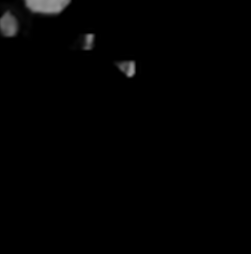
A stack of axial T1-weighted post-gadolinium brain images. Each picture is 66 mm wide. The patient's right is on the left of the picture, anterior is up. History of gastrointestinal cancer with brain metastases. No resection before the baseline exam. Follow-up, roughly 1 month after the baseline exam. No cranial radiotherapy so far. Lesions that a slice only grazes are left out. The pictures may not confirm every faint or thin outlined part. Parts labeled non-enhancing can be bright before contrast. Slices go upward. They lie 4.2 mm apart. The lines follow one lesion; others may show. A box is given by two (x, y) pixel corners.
Slice 1: the lesion has no outline here.
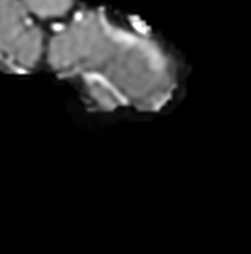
Slice 2: 6 × 3 mm, box (85, 71)-(107, 85).
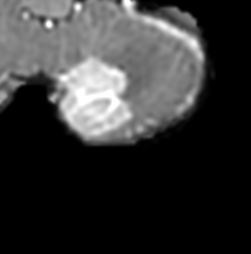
Slice 3: 22 × 20 mm, box (58, 55)-(133, 138).
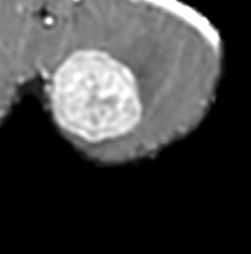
Slice 4: 27 × 24 mm, box (47, 47)-(143, 143).
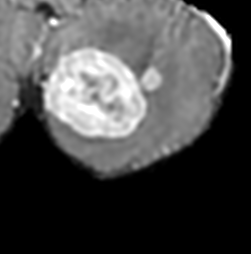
Slice 5: 32 × 26 mm, with a non-enhancing core, box (44, 47)-(162, 138).
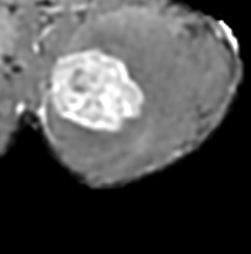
Slice 6: 26 × 22 mm, box (47, 50)-(146, 133).
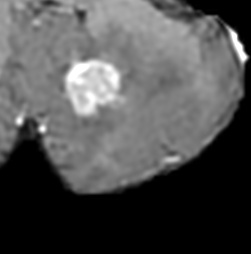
Slice 7: 17 × 16 mm, box (63, 58)-(125, 117).
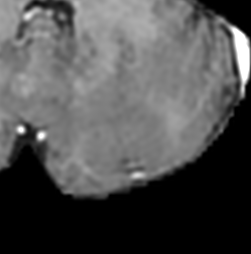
Slice 8: the lesion has no outline here.
The images show a metastasis in the left cerebellar hemisphere. It measures 32 × 26 mm in the axial plane and 24 mm in total height, with a volume of 8.0 mL. About 6% of the lesion does not enhance.